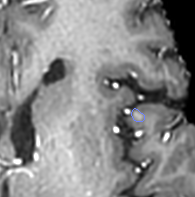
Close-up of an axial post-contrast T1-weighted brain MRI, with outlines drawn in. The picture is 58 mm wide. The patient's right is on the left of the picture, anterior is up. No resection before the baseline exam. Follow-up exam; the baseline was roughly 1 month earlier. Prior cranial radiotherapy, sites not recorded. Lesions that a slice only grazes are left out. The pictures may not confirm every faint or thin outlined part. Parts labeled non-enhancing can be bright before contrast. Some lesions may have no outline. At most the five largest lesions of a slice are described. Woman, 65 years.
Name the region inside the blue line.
There is an enhancing metastasis in the left frontal lobe, measuring 4 mm.